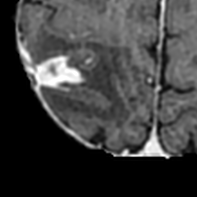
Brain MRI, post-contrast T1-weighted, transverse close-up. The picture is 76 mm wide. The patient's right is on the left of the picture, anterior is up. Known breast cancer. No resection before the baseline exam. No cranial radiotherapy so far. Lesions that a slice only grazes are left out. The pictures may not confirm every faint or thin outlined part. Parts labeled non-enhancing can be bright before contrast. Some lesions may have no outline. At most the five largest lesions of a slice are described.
A metastasis, 19 × 14 mm, lies in the right parietal lobe. A small part of it does not enhance.